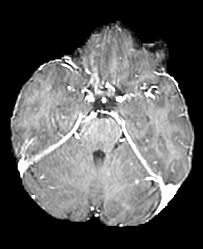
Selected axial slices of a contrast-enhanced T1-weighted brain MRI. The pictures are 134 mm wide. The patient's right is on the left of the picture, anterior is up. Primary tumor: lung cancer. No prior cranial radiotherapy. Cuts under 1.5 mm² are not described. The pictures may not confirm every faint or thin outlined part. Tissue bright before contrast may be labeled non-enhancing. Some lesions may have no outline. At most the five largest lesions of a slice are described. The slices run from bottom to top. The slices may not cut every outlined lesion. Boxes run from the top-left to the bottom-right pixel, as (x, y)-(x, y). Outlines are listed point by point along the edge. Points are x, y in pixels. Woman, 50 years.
Slice 1: Metastasis near the tentorium on the left, 5 mm.
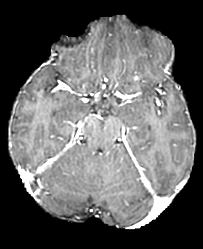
Slice 2: Enhancing nodule in the left frontal lobe, 4 mm.
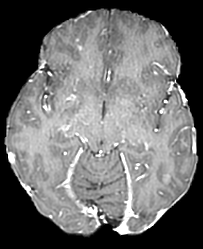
Slice 3: Enhancing nodule in the right frontal lobe, 4 mm; metastasis in the right frontal lobe, 5 × 4 mm; faint lesion in the left temporal lobe, 7 × 6 mm, outline (163, 175) (170, 175) (171, 180) (168, 184) (163, 182) (162, 180).
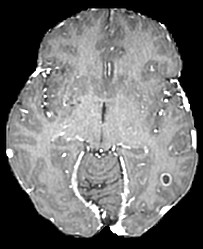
Slice 4: Enhancing lesion in the left temporal lobe, 10 × 9 mm.
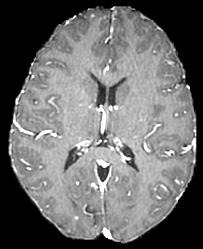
Slice 5: Enhancing lesion in the right occipital lobe, 4 mm; enhancing metastasis in the right frontal lobe, 4 mm.
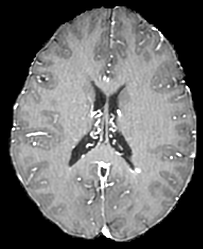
Slice 6: Enhancing nodule in the left cerebral hemisphere, 5 mm.
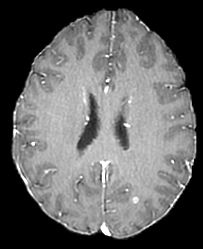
Slice 7: Enhancing lesion in the left parieto-occipital region, 6 × 5 mm.
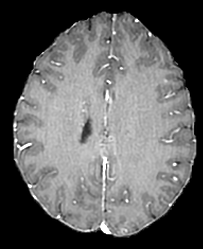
Slice 8: Enhancing lesion in the right frontal lobe, 2 mm; poorly enhancing lesion near the midline, 6 × 5 mm, outline (111, 134) (117, 140) (108, 143) (107, 136); enhancing metastasis in the left parieto-occipital region, 6 × 5 mm.
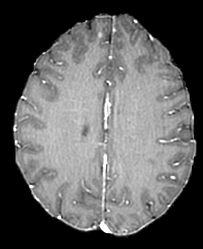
Slice 9: Enhancing lesion in the right frontal lobe, 4 mm; enhancing nodule in the left parieto-occipital region, 4 mm.
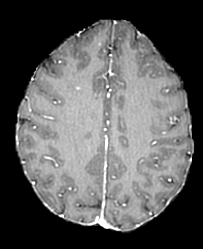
Slice 10: Poorly enhancing lesion in the right frontal lobe, 5 × 3 mm, outline (75, 86) (80, 86) (82, 90) (76, 90); enhancing nodule in the right frontal lobe, 3 mm.
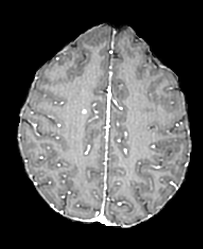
Slice 11: Enhancing metastasis in the right frontal lobe, 4 mm.
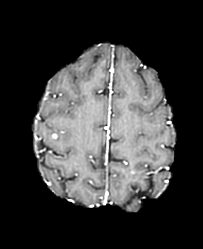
Slice 12: Enhancing nodule in the right frontoparietal region, 5 × 4 mm; enhancing metastasis in the left parietal lobe, 3 mm.
- Number of metastases: 17; total tumor volume 0.88 mL.
- The largest by volume, 10 × 9 mm, is in the left temporal lobe.